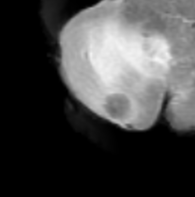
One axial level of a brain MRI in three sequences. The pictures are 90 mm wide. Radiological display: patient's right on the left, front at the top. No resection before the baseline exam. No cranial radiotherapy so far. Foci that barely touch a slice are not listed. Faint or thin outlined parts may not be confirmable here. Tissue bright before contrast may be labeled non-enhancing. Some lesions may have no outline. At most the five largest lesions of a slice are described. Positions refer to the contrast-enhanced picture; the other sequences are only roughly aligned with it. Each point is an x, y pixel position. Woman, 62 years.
T2 FLAIR image.
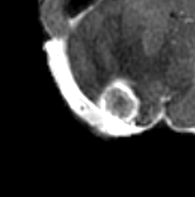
Post-contrast T1-weighted image.
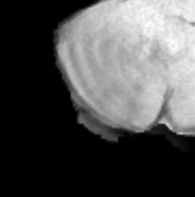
Pre-contrast T1-weighted image.
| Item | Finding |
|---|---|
| Lesion 1 | enhancing metastasis in the right cerebellar hemisphere, 25 × 21 mm, rim-enhancing, edema 62 × 44 mm; (117, 101) |